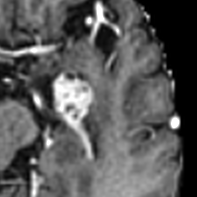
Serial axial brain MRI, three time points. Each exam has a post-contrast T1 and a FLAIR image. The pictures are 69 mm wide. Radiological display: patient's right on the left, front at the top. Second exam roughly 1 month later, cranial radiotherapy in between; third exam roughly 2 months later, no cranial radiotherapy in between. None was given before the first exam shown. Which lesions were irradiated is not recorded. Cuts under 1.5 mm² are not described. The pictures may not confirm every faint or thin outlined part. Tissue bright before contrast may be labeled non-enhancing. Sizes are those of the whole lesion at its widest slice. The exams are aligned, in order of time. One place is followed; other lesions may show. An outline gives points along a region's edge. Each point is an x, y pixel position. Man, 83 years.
First exam: 20 × 15 mm, 1.8 mL, outline 60,74 70,79 88,81 91,91 95,94 89,114 84,117 80,127 70,127 55,112 53,82.
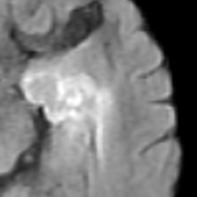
First exam, FLAIR: edema 39 × 25 mm at this level, 14 mL in all.
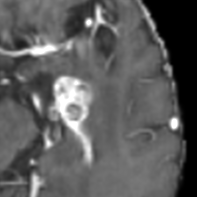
Second exam: 20 × 17 mm, 1.9 mL, outline 59,77 82,79 90,86 91,95 94,97 91,101 89,118 84,121 83,128 74,133 63,126 57,113 49,110 53,105 53,84.
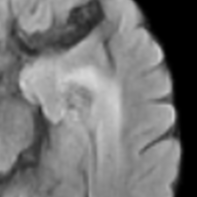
Second exam, FLAIR: edema 39 × 25 mm at this level, 16 mL in all.
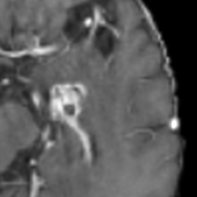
Third exam: 17 × 15 mm, 1.1 mL, outline 63,83 81,83 85,87 81,120 74,127 64,125 49,110 49,88.
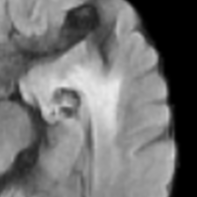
Third exam, FLAIR: edema 33 × 27 mm at this level, 14 mL in all.
Findings: A metastasis in the left cerebral hemisphere is followed. On the second exam, it measures 20 mm, previously 20 mm (volume 1.8 to 1.9 mL). On the third exam, it measures 17 mm, previously 20 mm (volume 1.9 to 1.1 mL).